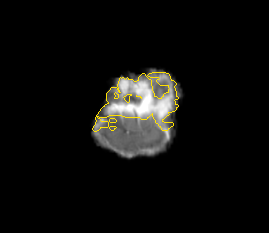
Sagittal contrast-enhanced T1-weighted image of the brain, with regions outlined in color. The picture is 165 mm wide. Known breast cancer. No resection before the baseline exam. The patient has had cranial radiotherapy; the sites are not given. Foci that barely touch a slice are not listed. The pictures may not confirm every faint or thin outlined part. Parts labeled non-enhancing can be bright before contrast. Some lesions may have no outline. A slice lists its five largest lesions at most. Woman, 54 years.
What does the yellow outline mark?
Over the right cerebral hemisphere there is a thin, surface-based enhancing metastasis, 58 mm from end to end in four parts.